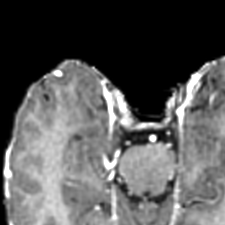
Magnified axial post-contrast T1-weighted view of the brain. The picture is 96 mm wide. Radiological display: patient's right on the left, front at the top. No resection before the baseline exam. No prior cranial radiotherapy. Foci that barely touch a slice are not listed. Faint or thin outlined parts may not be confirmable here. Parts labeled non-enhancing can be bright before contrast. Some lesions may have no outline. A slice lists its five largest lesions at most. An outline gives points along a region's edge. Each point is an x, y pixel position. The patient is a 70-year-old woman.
Near the midline there is a plaque-like enhancing deposit, 13 × 4 mm. Position: outline 136,122 160,122 162,127 136,131 133,129.